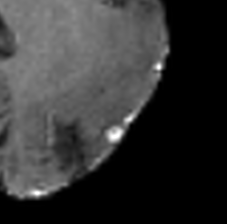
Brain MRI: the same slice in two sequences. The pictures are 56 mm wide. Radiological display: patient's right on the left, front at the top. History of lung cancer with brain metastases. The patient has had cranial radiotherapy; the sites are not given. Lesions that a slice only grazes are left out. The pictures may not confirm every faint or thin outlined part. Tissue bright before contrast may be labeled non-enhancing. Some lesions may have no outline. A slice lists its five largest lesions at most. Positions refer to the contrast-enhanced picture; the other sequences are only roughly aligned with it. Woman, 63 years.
T1-weighted post-gadolinium image.
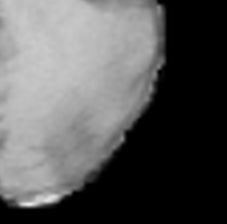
Pre-contrast T1-weighted image.
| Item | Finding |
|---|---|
| Lesion 1 | enhancing lesion in the left cerebellar hemisphere, 5 × 4 mm |